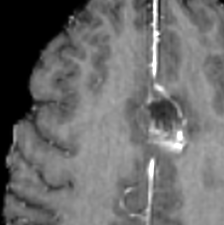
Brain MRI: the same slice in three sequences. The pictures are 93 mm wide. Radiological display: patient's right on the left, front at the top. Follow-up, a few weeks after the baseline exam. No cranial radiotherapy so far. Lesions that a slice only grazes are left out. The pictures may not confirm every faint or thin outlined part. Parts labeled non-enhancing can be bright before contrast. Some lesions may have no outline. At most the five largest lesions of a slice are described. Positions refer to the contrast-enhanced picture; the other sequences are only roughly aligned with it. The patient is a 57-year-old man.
T1-weighted post-gadolinium image.
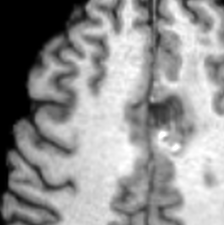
Pre-contrast T1-weighted image.
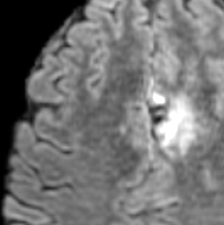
FLAIR image.
Postoperative cavity in the left frontal lobe, 22 × 13 mm. T2/FLAIR-bright signal of 29 × 20 mm, edema or treatment change, borders it. Enhancing tissue at the cavity margin in the left cerebral hemisphere measures 30 mm long and up to 7 mm thick. The same patch of bright signal touches it.